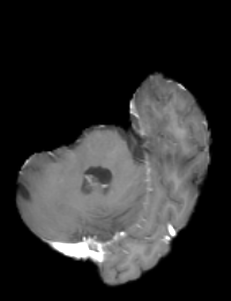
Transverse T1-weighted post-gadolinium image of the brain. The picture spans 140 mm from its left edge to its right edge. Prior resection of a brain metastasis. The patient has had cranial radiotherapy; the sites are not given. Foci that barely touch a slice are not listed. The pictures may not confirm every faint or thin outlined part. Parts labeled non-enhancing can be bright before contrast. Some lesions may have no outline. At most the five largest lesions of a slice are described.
There is a surgical cavity in the right cerebellar hemisphere, 14 × 8 mm on this slice.